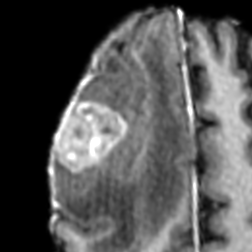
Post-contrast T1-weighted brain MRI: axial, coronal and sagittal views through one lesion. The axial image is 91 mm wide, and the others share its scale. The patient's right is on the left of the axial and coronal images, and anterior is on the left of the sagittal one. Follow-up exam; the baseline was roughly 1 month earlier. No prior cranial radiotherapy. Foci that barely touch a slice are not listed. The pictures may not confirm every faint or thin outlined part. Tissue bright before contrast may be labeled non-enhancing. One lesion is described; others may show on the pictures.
Axial: 46 × 26 mm.
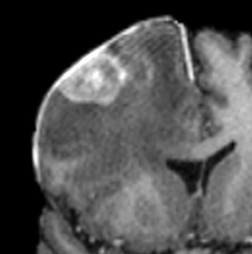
Coronal: 44 × 20 mm.
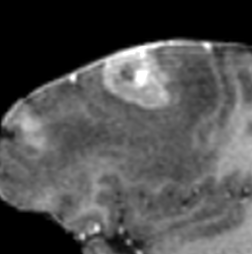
Sagittal: 39 × 25 mm.
There is an enhancing mass in the right frontal lobe. Overall size: 46 × 26 mm axially, 32 mm craniocaudally; volume 8.4 mL.